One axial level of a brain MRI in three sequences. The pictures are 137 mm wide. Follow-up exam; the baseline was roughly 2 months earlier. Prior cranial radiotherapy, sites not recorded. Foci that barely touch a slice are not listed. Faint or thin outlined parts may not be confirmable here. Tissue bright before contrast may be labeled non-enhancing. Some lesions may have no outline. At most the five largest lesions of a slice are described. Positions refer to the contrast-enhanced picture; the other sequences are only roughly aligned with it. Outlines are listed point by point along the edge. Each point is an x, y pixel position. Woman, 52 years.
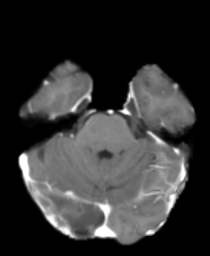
Post-contrast T1-weighted image.
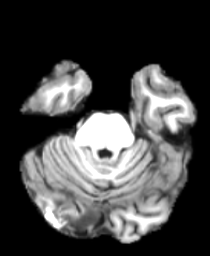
Unenhanced T1-weighted image.
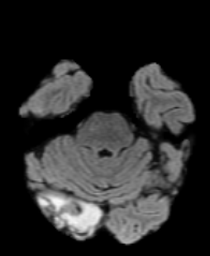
T2 FLAIR image.
Findings: There is a surgical cavity near the tentorium on the right, 17 × 10 mm on this slice. T2/FLAIR-bright signal of 43 × 20 mm, edema or treatment change, borders it. Position: outline 47,207 50,208 52,213 55,216 55,218 56,219 64,219 62,221 63,222 67,222 66,223 64,225 62,229 60,229 59,230 55,229 55,228 52,225 51,225 50,223 47,222 47,220 45,218 44,218 44,215 47,212 47,210 46,209. On the right there is enhancing tissue at the cavity margin, 13 mm long and up to 4 mm thick. The bright signal around the cavity reaches it. Location in the picture: outline 63,226 70,230 71,233 75,234 76,239 72,239 67,234 61,233 59,229.
Impression: Enhancement along the surgical cavity on the right.